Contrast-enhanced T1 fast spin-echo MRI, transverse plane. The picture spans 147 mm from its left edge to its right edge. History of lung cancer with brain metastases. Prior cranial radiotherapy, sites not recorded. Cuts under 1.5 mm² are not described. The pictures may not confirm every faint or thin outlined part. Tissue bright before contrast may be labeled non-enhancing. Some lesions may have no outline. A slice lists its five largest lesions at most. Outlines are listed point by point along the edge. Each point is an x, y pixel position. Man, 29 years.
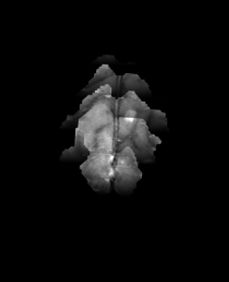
Findings: There is a lesion in the left frontal lobe, measuring 8 × 7 mm. It barely stands out from the surrounding brain here. Location in the picture: outline 128,109 133,109 138,113 132,121 123,116.
Impression: Faint lesion in the left frontal lobe.